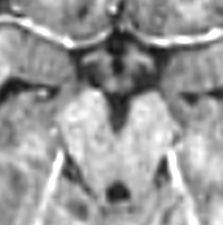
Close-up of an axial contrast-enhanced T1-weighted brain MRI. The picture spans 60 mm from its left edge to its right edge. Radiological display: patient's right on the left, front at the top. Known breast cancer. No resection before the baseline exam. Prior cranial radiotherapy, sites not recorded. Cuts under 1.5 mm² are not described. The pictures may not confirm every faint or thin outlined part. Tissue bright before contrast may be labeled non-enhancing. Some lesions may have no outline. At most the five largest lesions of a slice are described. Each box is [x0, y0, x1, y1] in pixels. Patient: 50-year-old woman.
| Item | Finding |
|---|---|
| Lesion 1 | faint lesion in the right posterior fossa, 11 × 10 mm in the part shown; box [58, 192, 95, 224] |
| Lesion 2 | metastasis in the right cerebral hemisphere, 4 mm; box [64, 107, 77, 121] |